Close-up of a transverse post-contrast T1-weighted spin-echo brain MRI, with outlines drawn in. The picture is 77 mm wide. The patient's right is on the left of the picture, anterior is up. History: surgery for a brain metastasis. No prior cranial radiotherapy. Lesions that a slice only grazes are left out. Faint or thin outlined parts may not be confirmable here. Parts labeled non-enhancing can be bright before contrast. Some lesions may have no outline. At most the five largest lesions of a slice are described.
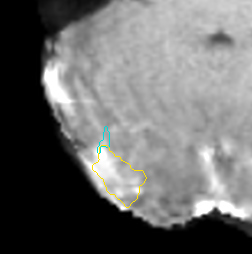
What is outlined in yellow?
There is a surgical cavity in the right parieto-occipital region, 20 × 14 mm on this slice.
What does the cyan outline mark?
Enhancement along the surgical cavity in the right temporo-occipital region measures 8 × 3 mm. Its enhancement is faint at this level.